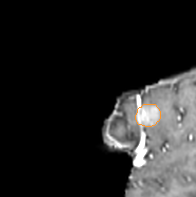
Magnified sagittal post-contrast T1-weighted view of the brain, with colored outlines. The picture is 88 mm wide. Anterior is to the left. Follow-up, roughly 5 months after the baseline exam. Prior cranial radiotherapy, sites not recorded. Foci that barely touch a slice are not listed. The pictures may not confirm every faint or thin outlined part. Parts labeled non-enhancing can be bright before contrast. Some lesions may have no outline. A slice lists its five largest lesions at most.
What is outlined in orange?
An enhancing metastasis, 12 × 10 mm, lies in the left frontal lobe.